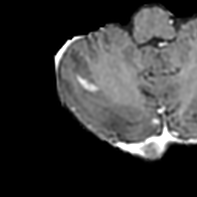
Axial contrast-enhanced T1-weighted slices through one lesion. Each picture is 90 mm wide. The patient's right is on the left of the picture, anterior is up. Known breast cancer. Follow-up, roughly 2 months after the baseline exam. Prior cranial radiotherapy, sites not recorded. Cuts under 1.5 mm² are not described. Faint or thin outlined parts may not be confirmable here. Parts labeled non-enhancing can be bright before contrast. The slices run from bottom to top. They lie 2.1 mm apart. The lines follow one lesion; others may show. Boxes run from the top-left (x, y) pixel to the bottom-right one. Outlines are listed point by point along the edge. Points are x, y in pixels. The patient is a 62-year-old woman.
Slice 1: the lesion has no outline here.
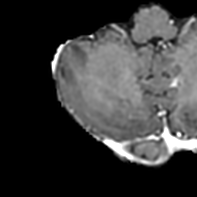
Slice 2: 3 mm, faint, box (121, 107) to (128, 114).
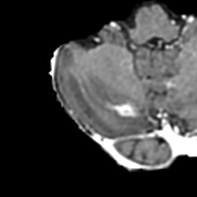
Slice 3: 12 × 8 mm, outline 124,103 131,103 135,106 138,112 137,118 123,118 116,112 114,106.
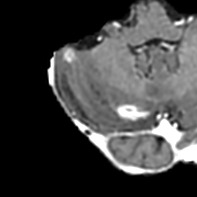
Slice 4: 16 × 8 mm, outline 124,103 134,104 141,110 150,113 147,118 140,118 137,121 125,120 120,118 116,112 116,107.
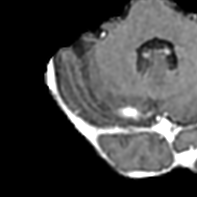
Slice 5: 16 × 7 mm in two parts, parts at outline 123,106 135,106 143,116 138,121 133,121 130,118 121,118 117,114 117,110 and outline 148,112 150,112 150,113 151,114 150,116 147,116 147,113.
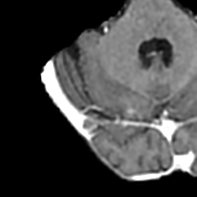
Slice 6: 2 mm, box (128, 110) to (132, 113).
The images show a metastatic lesion in the right cerebellar hemisphere. It measures 16 × 8 mm in the axial plane and 9 mm in total height, with a volume of 0.43 mL.